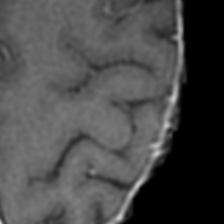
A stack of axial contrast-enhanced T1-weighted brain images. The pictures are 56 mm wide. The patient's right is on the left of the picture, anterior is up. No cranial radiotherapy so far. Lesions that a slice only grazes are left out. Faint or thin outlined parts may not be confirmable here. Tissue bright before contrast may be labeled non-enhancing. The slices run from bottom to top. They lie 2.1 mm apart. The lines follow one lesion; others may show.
Slice 1: the lesion has no outline here.
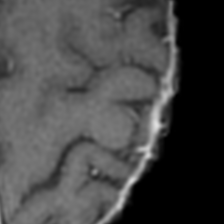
Slice 2: 27 mm long and up to 3 mm thick.
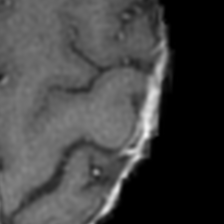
Slice 3: 23 mm long and up to 5 mm thick.
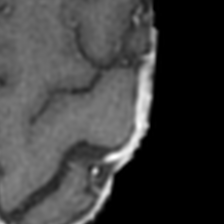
Slice 4: 29 mm long and up to 4 mm thick.
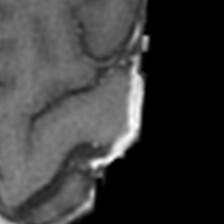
Slice 5: 23 mm long and up to 4 mm thick.
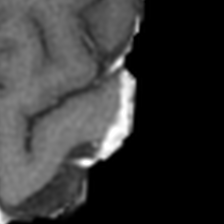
Slice 6: 24 mm long and up to 4 mm thick.
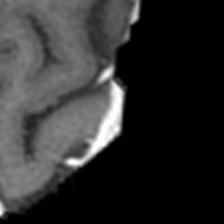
Slice 7: 20 mm long and up to 5 mm thick.
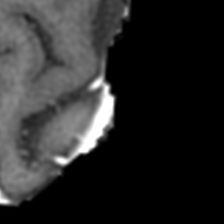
Slice 8: 19 mm long and up to 4 mm thick.
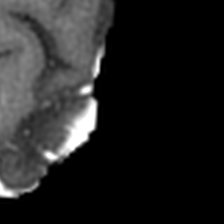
Slice 9: 18 × 6 mm.
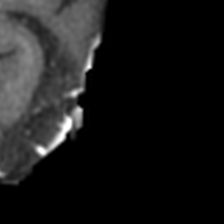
Slice 10: 13 mm long and up to 3 mm thick.
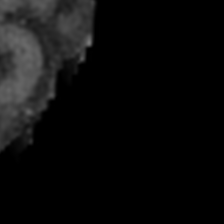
Slice 11: the lesion has no outline here.
There is a plaque-like enhancing deposit over the left frontoparietal region. It extends over 29 mm in the axial plane and 19 mm in height; volume 1.2 mL.